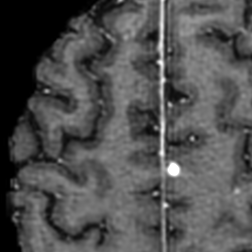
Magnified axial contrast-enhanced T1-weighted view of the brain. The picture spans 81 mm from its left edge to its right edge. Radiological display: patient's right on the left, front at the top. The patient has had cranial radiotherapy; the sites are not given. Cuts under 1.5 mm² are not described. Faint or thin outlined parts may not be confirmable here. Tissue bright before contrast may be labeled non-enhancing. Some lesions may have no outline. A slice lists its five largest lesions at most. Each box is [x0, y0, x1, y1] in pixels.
A lesion, 5 × 5 mm, lies in the paramedian frontal region. It has a part labeled non-enhancing. In the picture: box [166, 161, 181, 177]. There is a metastasis in the left frontoparietal region, measuring 3 mm. Position: box [235, 187, 242, 194].